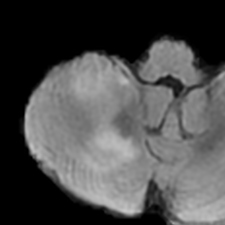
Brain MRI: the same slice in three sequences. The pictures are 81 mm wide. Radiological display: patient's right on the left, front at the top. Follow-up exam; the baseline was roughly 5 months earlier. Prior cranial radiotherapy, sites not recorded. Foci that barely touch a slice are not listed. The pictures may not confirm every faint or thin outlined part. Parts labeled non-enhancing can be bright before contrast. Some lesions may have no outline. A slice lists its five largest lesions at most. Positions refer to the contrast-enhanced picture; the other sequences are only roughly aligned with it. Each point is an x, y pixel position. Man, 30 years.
FLAIR image.
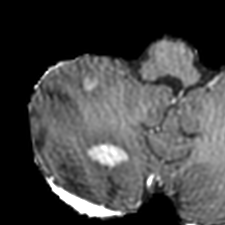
Post-contrast T1-weighted image.
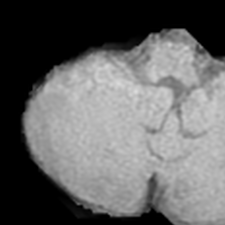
Unenhanced T1-weighted image.
A metastasis in the right cerebellar hemisphere measures 6 × 6 mm. T2/FLAIR-bright signal of 6 × 4 mm, in keeping with edema, is outlined beside it. In the picture: (89, 84). An enhancing lesion in the right cerebellar hemisphere measures 16 × 8 mm. Edema of 17 × 9 mm is outlined next to it on this slice. Position: (108, 155).